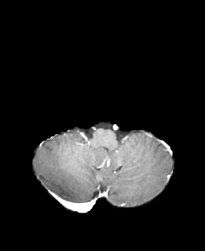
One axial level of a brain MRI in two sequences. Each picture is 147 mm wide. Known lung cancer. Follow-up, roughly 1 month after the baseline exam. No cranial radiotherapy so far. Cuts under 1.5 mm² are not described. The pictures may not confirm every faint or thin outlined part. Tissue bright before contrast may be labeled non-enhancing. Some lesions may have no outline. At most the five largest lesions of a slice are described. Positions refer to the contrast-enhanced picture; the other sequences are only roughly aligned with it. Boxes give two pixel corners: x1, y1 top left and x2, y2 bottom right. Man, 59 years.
Contrast-enhanced T1-weighted image.
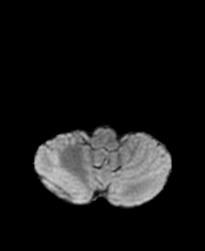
FLAIR image.
A faint lesion in the cerebellum near the midline measures 6 × 5 mm. There is no edema around it at this level. In the picture: box x1=96 y1=175 x2=103 y2=181.